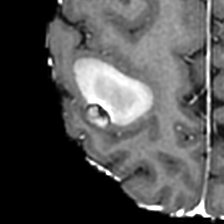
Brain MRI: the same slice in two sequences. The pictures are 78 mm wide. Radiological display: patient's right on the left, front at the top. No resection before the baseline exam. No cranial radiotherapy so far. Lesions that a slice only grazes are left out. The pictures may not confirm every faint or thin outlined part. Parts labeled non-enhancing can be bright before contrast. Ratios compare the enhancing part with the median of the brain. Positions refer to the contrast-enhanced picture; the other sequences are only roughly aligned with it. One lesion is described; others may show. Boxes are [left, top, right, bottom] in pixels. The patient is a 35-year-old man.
Post-contrast T1-weighted image.
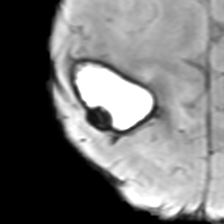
Susceptibility-weighted image.
There is a lesion in the right frontoparietal region, measuring 32 × 21 mm. It has a part labeled non-enhancing. Position: box [74, 58, 155, 129].